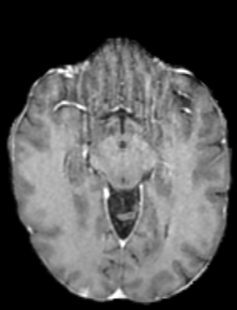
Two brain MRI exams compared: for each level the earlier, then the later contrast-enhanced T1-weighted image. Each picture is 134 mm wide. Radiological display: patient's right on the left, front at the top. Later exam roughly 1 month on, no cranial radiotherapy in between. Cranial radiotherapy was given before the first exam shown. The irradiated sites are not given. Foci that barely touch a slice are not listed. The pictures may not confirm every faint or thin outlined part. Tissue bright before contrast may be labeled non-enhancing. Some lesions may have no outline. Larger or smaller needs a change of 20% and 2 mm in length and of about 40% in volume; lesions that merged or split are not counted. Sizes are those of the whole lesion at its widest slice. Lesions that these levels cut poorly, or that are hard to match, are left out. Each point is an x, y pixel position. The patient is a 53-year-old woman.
Level 1, earlier: lesion in the left cerebral hemisphere, 7 mm, faint, (169, 231).
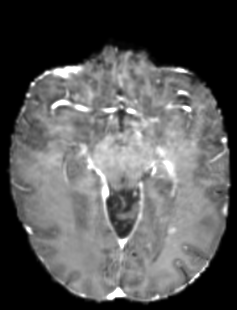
Level 1, later: the lesion in the left cerebral hemisphere measures 7 mm, previously 7 mm (volume 0.05 to 0.06 mL), (171, 230).
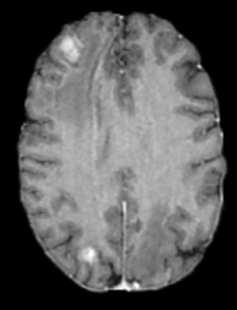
Level 2, earlier: lesion in the right frontal lobe, 18 mm, (72, 47); lesion in the right parieto-occipital region, 12 mm, (88, 254).
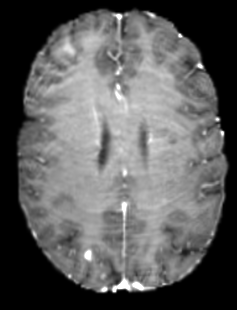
Level 2, later: the lesion in the right frontal lobe decreased from 18 to 14 mm (volume 1.8 to 0.78 mL), (67, 46); the lesion in the right parieto-occipital region has shrunk from 12 to 8 mm (volume 0.62 to 0.15 mL), (88, 254).
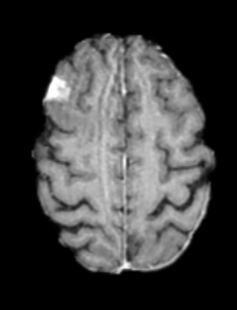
Level 3, earlier: lesion in the right frontal lobe, 20 mm, (58, 90); lesion in the left frontal lobe, 3 mm, faint, (138, 104).
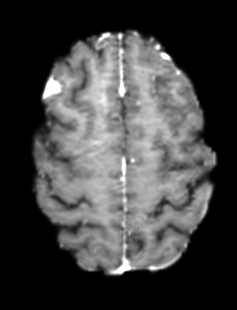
Level 3, later: the lesion in the right frontal lobe has a volume of 0.57 mL, previously 2.2 mL, (52, 87); the lesion in the left frontal lobe measures 3 mm, previously 3 mm (volume 0.01 to 0.01 mL), (137, 103).
Among the lesions described: two smaller.